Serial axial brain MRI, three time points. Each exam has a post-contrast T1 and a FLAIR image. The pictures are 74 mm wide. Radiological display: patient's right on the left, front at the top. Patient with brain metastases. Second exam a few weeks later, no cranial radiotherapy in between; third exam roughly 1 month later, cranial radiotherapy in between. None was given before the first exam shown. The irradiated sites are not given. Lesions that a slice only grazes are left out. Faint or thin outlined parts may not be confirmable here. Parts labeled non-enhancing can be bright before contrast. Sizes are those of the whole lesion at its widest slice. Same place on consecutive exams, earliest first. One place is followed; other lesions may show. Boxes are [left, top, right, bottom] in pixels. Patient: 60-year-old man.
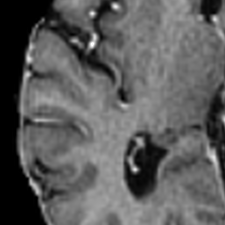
First exam: no lesion outlined at this place.
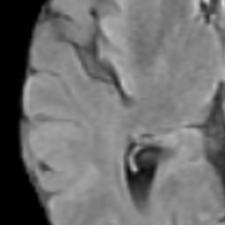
First exam, FLAIR image.
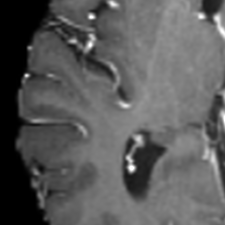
Second exam: no lesion outlined at this place.
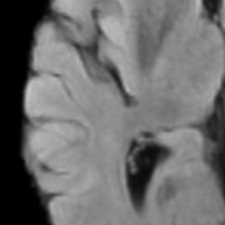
Second exam, FLAIR image.
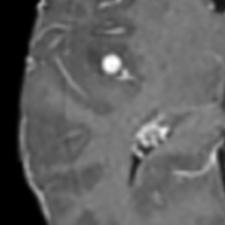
Third exam: 7 × 6 mm, 0.15 mL, box [102, 55, 122, 72].
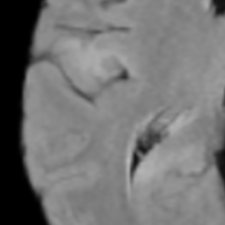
Third exam, FLAIR: edema 17 × 14 mm at this level, 3.3 mL in all.
The images follow a lesion in the right subinsular region. On the second exam, it has no outline yet. On the third exam, it is new, measuring 7 mm.